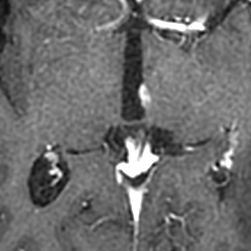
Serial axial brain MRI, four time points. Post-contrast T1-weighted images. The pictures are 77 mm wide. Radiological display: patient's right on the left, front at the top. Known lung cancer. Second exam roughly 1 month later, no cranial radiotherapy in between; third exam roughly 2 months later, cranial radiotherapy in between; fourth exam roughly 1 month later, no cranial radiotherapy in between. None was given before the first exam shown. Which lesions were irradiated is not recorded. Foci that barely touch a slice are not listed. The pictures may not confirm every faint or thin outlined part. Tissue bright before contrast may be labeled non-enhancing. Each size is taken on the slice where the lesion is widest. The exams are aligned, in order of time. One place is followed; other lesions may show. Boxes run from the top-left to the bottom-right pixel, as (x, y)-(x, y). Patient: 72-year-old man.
First exam: 8 × 4 mm, 0.11 mL, box (138, 84)-(152, 109).
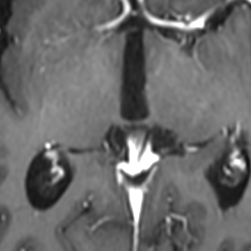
Second exam: no lesion outlined at this place.
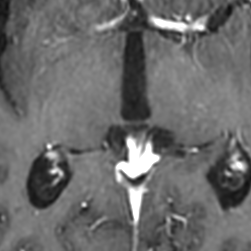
Third exam: no lesion outlined at this place.
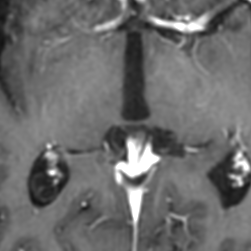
Fourth exam: no lesion outlined at this place.
A metastasis near the midline is followed. On the second exam, it is not outlined any more (8 mm before). On the third exam, it still has no outline. On the fourth exam, it still has no outline.